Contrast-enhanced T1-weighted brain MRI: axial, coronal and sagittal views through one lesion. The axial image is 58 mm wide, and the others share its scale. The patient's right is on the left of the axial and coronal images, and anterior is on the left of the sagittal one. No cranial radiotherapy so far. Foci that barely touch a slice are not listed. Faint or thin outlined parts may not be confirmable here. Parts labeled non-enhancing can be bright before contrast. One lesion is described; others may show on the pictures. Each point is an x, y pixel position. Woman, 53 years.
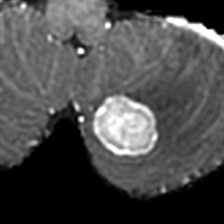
Axial: 19 × 16 mm, (123, 126).
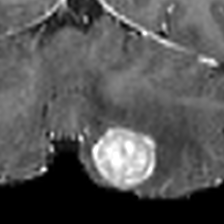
Coronal: 18 × 18 mm, (125, 158).
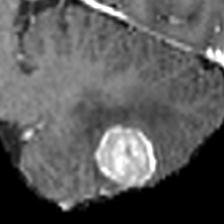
Sagittal: 18 × 16 mm, (125, 155).
There is a metastasis in the left cerebellar hemisphere. It measures 19 × 16 mm in the axial plane and 17 mm in total height, with a volume of 2.3 mL.